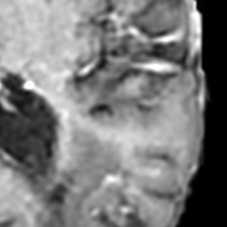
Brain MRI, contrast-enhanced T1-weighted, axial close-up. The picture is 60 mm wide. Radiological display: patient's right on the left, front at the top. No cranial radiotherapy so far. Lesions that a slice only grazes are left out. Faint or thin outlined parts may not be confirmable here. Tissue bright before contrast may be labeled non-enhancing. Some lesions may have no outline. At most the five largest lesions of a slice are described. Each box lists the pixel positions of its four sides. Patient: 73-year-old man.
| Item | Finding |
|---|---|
| Lesion 1 | enhancing nodule in the left temporoparietal region, 3 mm; box left=105, top=175, right=117, bottom=183 |